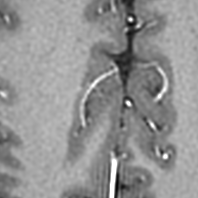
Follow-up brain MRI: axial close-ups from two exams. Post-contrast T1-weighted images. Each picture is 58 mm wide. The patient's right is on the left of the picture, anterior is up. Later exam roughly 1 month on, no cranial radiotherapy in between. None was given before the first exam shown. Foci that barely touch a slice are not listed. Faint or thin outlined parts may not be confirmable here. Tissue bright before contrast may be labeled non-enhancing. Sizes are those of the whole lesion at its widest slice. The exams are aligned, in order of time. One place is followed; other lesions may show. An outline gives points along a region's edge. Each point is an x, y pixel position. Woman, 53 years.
First exam: no lesion outlined at this place.
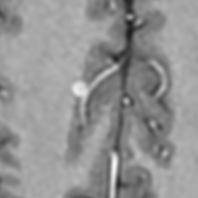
Second exam: 6 × 5 mm, 0.06 mL, outline (76, 80) (84, 80) (91, 90) (84, 98) (70, 91).
Findings: A lesion in the right frontal lobe is followed. On the second exam, it is new, measuring 6 mm.
Impression: New lesion in the right frontal lobe.